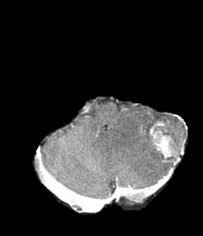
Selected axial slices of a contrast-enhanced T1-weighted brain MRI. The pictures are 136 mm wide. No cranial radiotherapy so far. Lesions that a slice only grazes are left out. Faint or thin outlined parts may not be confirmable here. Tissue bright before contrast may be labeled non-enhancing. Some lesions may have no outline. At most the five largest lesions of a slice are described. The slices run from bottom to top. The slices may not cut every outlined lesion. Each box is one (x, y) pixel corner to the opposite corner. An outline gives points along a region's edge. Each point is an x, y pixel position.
Slice 1: Enhancing tissue at the cavity margin in the left cerebellar hemisphere, 24 × 12 mm in four parts; surgical cavity in the left cerebellar hemisphere, 30 × 19 mm.
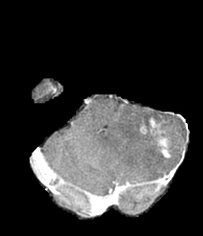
Slice 2: Enhancement along the surgical cavity in the left cerebellar hemisphere, 13 × 8 mm in two parts; surgical cavity in the left cerebellar hemisphere, 36 × 18 mm.
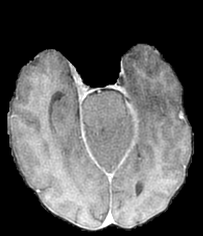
Slice 3: No metastasis is outlined at this level.
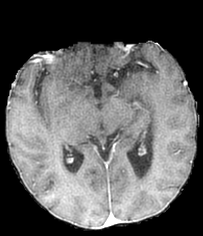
Slice 4: No metastasis recorded here.
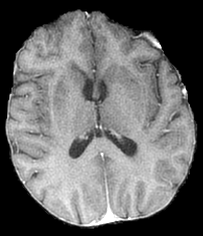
Slice 5: No lesion marked on this slice.
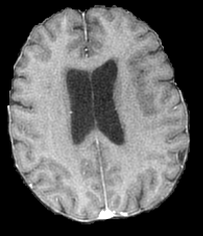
Slice 6: No metastasis is outlined at this level.
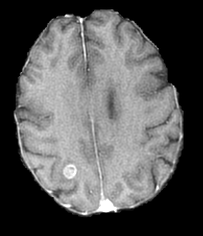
Slice 7: Enhancing metastasis in the right frontoparietal region, 11 × 9 mm.
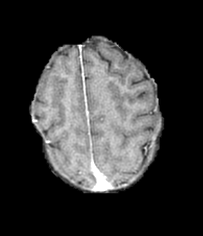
Slice 8: No metastasis is outlined at this level.
Findings: A single metastasis is outlined in the right frontoparietal region: 11 × 9 mm, 0.50 mL. Surgical cavity in the left cerebellar hemisphere, 36 × 19 mm, with 0.56 mL of enhancing tissue at its margin.